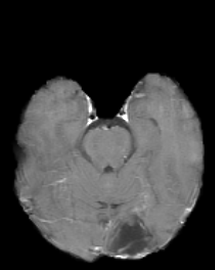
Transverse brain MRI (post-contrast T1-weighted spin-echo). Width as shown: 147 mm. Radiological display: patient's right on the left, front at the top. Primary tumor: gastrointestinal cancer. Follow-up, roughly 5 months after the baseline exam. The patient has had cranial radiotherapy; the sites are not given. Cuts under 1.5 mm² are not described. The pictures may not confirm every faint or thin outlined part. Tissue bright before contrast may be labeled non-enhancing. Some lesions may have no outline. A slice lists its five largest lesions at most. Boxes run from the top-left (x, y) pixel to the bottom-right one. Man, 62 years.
Findings: Postoperative cavity near the tentorium on the left, 31 × 29 mm. Position: box (112, 215) to (154, 256).
Impression: Surgical cavity.